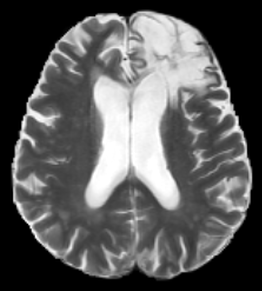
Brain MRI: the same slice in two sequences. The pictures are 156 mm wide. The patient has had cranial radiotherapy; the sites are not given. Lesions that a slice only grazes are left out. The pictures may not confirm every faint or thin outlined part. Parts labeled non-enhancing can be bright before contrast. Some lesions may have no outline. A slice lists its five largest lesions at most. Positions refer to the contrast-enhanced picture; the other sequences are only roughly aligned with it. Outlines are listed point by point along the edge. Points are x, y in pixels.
T2-weighted image.
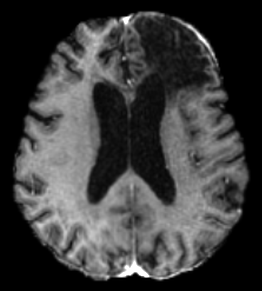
Contrast-enhanced T1-weighted image.
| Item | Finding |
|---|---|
| Lesion 1 | thin, surface-based enhancing metastasis over the left frontal region, 33 mm long and up to 3 mm thick; outline (178, 18) (180, 18) (182, 21) (185, 21) (186, 23) (188, 23) (192, 25) (192, 26) (209, 42) (210, 46) (212, 47) (213, 53) (216, 55) (216, 59) (215, 60) (213, 60) (212, 56) (209, 53) (207, 46) (205, 45) (202, 41) (198, 40) (198, 38) (195, 34) (193, 33) (191, 30) (186, 28) (184, 25) (182, 25) (180, 22) (178, 21) |